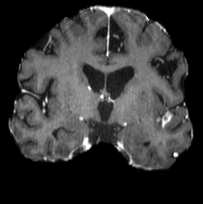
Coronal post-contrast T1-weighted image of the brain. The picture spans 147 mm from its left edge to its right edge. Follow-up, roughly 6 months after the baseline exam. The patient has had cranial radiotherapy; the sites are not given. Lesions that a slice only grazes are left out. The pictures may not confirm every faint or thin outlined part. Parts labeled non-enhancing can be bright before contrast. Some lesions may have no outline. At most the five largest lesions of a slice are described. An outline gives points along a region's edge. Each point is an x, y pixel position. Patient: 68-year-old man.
There is enhancement along the surgical cavity in the left temporo-insular region, measuring 13 × 8 mm. In the picture: outline (166, 111) (170, 111) (171, 113) (173, 113) (174, 117) (172, 119) (172, 121) (169, 122) (165, 126) (165, 128) (162, 128) (161, 127) (162, 117).